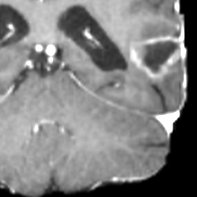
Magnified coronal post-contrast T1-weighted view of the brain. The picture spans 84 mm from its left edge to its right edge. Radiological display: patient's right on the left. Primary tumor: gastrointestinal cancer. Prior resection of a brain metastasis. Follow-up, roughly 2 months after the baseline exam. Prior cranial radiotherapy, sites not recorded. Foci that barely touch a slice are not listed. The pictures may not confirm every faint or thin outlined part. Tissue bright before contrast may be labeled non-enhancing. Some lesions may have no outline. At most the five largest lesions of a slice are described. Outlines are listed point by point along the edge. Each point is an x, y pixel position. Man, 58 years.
Postoperative cavity in the left temporal lobe, 17 × 13 mm. Position: outline 163,41 178,43 179,57 175,58 172,64 163,64 160,71 152,72 150,68 142,62 143,60 141,57 144,54 144,48 147,44 156,44. There is enhancing tissue at the cavity margin in the left temporal lobe, measuring 24 × 19 mm. In the picture: outline 168,34 181,38 184,54 162,79 150,79 130,62 130,44, except outline 163,41 177,43 179,45 179,57 176,57 172,64 163,64 161,70 152,72 142,59 145,54 145,46.